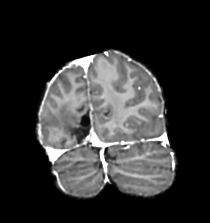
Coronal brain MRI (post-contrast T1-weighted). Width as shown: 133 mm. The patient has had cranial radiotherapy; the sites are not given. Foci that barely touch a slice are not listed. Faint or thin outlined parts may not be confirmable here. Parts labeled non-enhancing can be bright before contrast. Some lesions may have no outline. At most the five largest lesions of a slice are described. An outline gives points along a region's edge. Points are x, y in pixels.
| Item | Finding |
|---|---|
| Cavity | near the tentorium on the right, 21 × 9 mm; outline 87,111 90,111 90,135 84,142 77,142 77,135 81,130 79,127 81,117 |